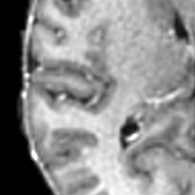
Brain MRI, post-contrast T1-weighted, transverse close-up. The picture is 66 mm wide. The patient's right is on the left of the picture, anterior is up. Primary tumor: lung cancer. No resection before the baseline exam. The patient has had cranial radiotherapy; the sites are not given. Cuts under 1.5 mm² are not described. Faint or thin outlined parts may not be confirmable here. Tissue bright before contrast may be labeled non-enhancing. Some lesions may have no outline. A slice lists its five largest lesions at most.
- An enhancing lesion, 4 mm, lies in the right temporoparietal region.